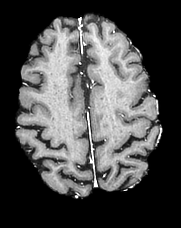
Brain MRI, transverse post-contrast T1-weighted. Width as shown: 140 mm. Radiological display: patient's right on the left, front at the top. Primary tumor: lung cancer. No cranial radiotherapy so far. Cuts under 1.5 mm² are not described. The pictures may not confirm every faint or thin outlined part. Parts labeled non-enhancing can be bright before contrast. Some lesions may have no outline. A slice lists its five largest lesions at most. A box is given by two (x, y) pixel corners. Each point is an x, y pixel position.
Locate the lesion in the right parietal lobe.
Box (40, 155)-(42, 157).
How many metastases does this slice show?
One: 2 mm in the right parietal lobe.